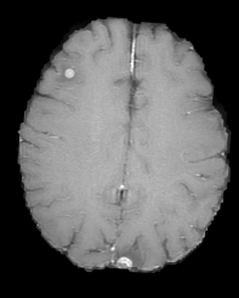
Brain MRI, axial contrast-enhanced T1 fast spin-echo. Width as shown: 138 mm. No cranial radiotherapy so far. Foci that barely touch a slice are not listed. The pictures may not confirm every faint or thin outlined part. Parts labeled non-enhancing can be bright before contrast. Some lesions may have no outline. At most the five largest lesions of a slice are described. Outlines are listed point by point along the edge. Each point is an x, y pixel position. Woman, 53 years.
This slice shows two metastases. An enhancing metastasis in the right frontal lobe measures 6 × 6 mm. Location in the picture: outline 66,68 75,72 71,79 64,76. In the paramedian parieto-occipital region there is an enhancing metastasis, 10 × 8 mm. Location in the picture: outline 120,256 126,256 132,259 131,270 118,265 118,258.